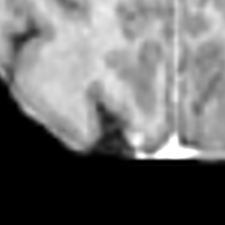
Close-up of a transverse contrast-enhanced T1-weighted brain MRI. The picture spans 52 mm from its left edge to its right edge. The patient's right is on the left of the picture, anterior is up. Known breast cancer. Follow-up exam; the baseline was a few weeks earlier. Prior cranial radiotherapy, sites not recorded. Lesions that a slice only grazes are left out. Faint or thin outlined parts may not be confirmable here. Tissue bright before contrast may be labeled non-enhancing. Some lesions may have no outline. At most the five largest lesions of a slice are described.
Findings: An enhancing metastasis, 5 mm, lies in the right parieto-occipital region.
Impression: Enhancing lesion in the right parieto-occipital region.